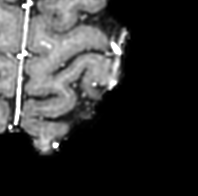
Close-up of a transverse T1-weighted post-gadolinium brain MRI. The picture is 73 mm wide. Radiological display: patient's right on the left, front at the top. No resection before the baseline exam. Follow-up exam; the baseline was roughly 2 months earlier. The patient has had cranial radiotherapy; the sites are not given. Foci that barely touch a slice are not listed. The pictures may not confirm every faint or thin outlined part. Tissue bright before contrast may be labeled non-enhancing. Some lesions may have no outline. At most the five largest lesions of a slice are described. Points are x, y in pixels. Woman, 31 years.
A metastasis, 5 mm, lies in the left cerebral hemisphere. In the picture: (46, 44).